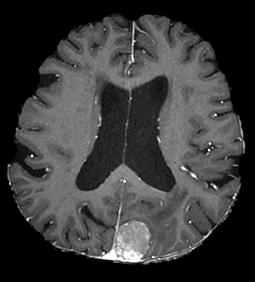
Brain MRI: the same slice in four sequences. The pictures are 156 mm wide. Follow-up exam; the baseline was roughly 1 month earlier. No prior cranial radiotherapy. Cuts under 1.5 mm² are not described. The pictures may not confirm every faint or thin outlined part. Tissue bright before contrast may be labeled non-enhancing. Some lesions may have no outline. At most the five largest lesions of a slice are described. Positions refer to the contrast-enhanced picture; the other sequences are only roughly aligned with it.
Contrast-enhanced T1-weighted image.
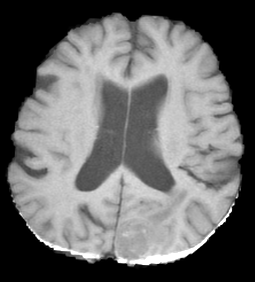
Unenhanced T1-weighted image.
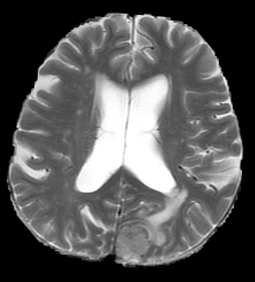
T2-weighted image.
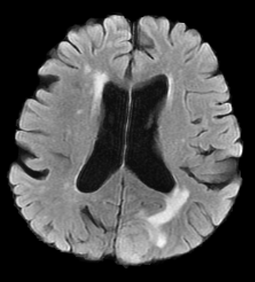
T2 FLAIR image.
An enhancing mass in the left parieto-occipital region measures 27 × 24 mm. Bright T2/FLAIR signal (edema) of 48 × 26 mm surrounds it.